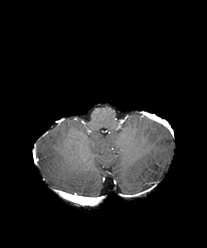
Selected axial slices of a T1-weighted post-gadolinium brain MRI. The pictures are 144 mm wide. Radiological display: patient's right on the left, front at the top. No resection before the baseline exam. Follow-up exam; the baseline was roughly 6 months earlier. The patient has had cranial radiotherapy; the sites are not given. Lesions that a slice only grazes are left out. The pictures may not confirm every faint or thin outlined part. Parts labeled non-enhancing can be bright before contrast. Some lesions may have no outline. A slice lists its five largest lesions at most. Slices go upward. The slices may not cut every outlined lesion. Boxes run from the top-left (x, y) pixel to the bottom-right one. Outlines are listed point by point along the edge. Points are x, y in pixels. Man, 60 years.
Slice 1: No metastasis is outlined at this level.
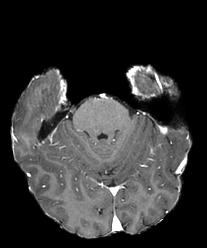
Slice 2: No metastasis recorded here.
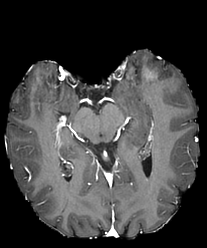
Slice 3: No metastasis recorded here.
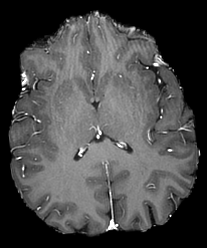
Slice 4: No metastasis is outlined at this level.
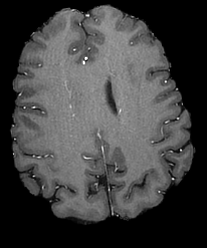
Slice 5: No metastasis is outlined at this level.
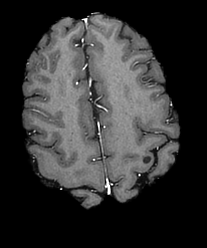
Slice 6: Surgical cavity in the left frontoparietal region, 7 × 6 mm; box (143, 156) to (151, 163).
No enhancing metastasis is recorded on this study. Surgical cavity in the left frontoparietal region, 7 × 5 mm, with no outlined tumor touching it.